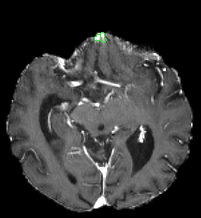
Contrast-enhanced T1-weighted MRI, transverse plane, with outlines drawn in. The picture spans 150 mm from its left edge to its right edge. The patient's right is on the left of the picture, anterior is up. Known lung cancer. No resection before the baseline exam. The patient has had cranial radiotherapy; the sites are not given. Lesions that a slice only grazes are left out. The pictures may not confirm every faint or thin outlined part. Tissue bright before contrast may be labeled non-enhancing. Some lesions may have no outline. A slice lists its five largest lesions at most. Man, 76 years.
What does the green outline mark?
Over the left frontal region there is a thin, surface-based enhancing metastasis, 8 mm from end to end in two parts.